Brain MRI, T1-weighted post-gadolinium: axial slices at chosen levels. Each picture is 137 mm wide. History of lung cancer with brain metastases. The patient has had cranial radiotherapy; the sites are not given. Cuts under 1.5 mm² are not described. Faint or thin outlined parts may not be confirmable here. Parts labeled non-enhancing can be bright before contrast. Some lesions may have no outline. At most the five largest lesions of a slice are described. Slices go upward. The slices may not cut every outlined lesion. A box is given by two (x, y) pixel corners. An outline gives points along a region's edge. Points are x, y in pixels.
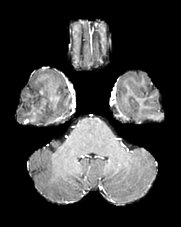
Slice 1: No lesion marked on this slice.
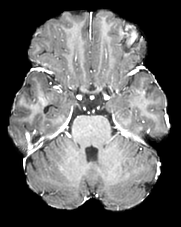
Slice 2: No metastasis is outlined at this level.
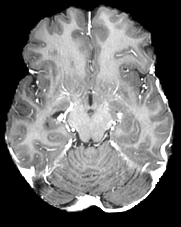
Slice 3: No lesion marked on this slice.
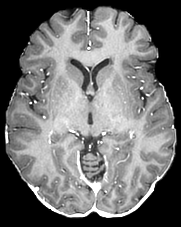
Slice 4: No lesion marked on this slice.
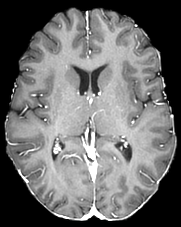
Slice 5: Faint lesion in the right occipital lobe, 3 mm, (42, 182).
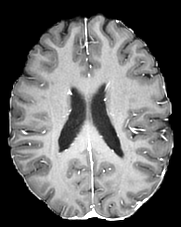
Slice 6: No metastasis recorded here.
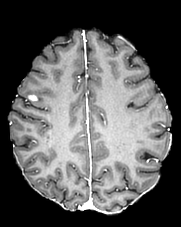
Slice 7: Metastasis in the right frontal lobe, 10 × 6 mm.
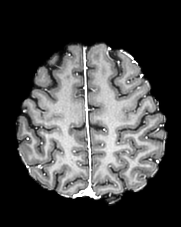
Slice 8: Lesion in the left frontoparietal region, 8 × 3 mm, (112, 137).
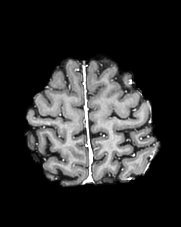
Slice 9: Enhancing lesion in the right frontoparietal region, 2 mm.
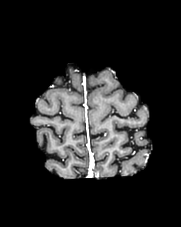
Slice 10: Lesion in the left frontoparietal region, 7 × 2 mm, (113, 116).
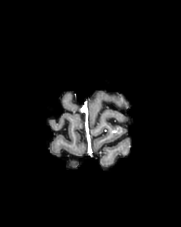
Slice 11: Metastasis in the left frontoparietal region, 8 × 5 mm in two parts.
{"metastases": "6, total 0.40 mL", "largest by volume": "10 × 6 mm in the right frontal lobe"}